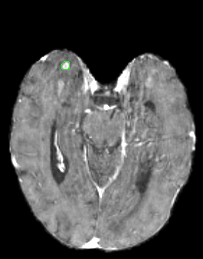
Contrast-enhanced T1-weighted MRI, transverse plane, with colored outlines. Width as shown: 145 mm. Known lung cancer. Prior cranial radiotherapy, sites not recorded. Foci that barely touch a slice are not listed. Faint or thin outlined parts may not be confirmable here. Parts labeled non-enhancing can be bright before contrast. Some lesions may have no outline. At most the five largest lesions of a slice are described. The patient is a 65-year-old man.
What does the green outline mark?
A metastasis in the right temporal lobe measures 7 × 6 mm.